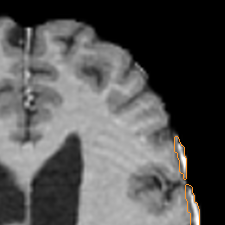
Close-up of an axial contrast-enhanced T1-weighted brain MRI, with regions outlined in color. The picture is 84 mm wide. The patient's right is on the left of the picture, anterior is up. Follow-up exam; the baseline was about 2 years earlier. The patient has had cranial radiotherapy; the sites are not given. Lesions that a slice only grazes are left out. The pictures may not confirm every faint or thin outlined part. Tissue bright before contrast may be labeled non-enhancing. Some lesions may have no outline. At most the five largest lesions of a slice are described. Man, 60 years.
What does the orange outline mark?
There is a sheet-like enhancing lesion over the left frontal region, measuring 16 mm long and up to 3 mm thick. A sheet-like enhancing lesion on both sides of the midline measures 16 mm long and up to 4 mm thick in the part shown.